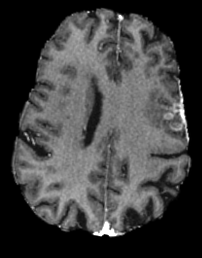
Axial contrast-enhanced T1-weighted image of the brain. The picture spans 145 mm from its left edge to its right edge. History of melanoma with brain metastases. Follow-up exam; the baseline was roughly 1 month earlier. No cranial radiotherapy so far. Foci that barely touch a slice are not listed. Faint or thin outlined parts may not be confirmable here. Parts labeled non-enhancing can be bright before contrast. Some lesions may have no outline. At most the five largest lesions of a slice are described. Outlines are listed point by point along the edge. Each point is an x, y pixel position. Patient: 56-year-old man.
There is a surgical cavity in the left frontal lobe, 9 × 8 mm on this slice. Position: outline (177, 112) (182, 118) (182, 123) (180, 124) (172, 122). Enhancing tissue at the cavity margin, 21 mm long and up to 7 mm thick, lies in the left frontal lobe. Position: outline (174, 102) (181, 103) (183, 106) (185, 122) (181, 131) (174, 131) (170, 128) (170, 124) (173, 122) (178, 124) (182, 121) (181, 116) (178, 112) (175, 115) (173, 120) (168, 121) (163, 118) (163, 114) (169, 111).